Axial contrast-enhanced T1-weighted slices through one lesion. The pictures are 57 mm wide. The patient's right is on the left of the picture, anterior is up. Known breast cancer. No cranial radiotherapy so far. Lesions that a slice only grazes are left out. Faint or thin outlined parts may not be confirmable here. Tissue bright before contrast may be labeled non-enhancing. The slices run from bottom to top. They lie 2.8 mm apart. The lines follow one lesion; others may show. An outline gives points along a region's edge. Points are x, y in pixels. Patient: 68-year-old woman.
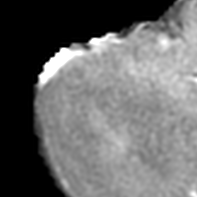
Slice 1: the lesion has no outline here.
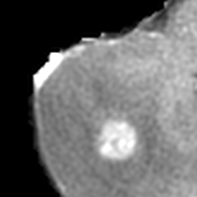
Slice 2: 14 × 13 mm, outline (106, 118) (125, 118) (137, 130) (137, 151) (123, 162) (110, 162) (98, 154) (98, 125).
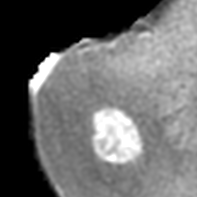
Slice 3: 19 × 16 mm, outline (101, 106) (115, 106) (137, 123) (145, 139) (145, 153) (137, 161) (111, 164) (94, 156) (90, 114).
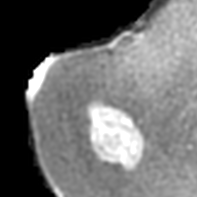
Slice 4: 23 × 16 mm, outline (91, 103) (115, 106) (137, 123) (145, 137) (145, 155) (138, 168) (124, 169) (94, 156) (89, 139).
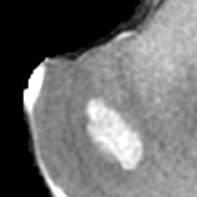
Slice 5: 24 × 13 mm, outline (91, 98) (113, 106) (139, 132) (145, 144) (145, 155) (138, 168) (124, 169) (113, 159) (103, 156) (89, 137) (89, 121) (84, 115) (84, 107).
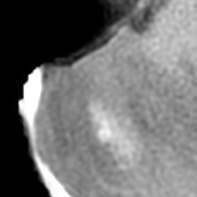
Slice 6: 20 × 9 mm, outline (91, 103) (99, 103) (112, 112) (137, 142) (137, 154) (132, 161) (123, 161) (109, 145) (96, 139) (89, 117).
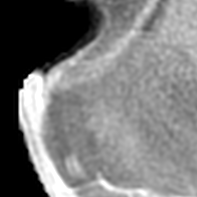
Slice 7: the lesion has no outline here.
Findings: There is an enhancing lesion in the right cerebellar hemisphere. It measures 24 × 13 mm in the axial plane and 15 mm in total height, with a volume of 2.5 mL.